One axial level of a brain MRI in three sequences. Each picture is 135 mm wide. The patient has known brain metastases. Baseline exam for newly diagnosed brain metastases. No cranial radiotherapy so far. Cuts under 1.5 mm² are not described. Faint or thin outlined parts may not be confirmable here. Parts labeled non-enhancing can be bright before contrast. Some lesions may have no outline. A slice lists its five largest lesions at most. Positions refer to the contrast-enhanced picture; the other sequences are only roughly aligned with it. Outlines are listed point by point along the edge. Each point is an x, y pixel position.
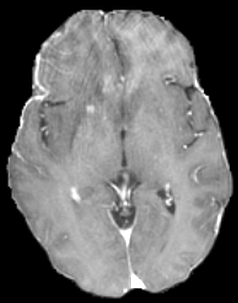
Post-contrast T1-weighted image.
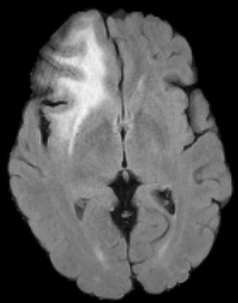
T2 FLAIR image.
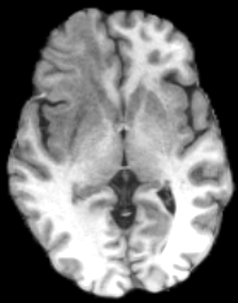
Unenhanced T1-weighted image.
Two lesions are outlined on this slice. In the right deep gray matter there is an enhancing metastasis, 7 × 6 mm. Bright T2/FLAIR signal (edema or treatment change) of 79 × 41 mm surrounds it. Location in the picture: outline 88,104 95,105 95,114 87,114 86,106. There is an enhancing lesion near the midline, measuring 10 × 6 mm. It shares the same area of edema. Position: outline 105,75 111,76 108,84 109,92 103,92.